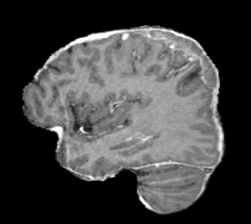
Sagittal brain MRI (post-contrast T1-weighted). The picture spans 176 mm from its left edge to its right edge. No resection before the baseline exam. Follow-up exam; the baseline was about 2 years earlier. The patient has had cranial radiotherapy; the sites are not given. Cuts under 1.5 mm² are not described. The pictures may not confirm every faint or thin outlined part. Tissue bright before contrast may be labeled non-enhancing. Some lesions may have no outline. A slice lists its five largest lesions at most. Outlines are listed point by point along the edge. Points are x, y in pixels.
{"lesions on this slice": 2, "lesion 1": "plaque-like enhancing deposit on both sides of the midline, 141 mm from end to end in three parts; parts at outline 144,25 160,25 197,40 218,70 217,112 223,128 224,153 214,169 215,142 220,131 211,118 210,100 217,81 213,68 211,88 207,88 200,79 200,65 188,63 183,50 173,50 163,41 147,40 147,34 132,31 119,32 91,43 78,42 47,63 61,47 88,34 and outline 74,172 78,172 78,175 74,175 and outline 104,174 108,174 110,177 106,178 104,181 99,180 87,181 84,180 82,177 80,177 80,175 88,175 91,177 94,176 102,177", "lesion 2": "plaque-like enhancing deposit over the right cerebellar hemisphere, 22 mm long and up to 4 mm thick; outline 207,173 211,174 210,178 208,179 207,184 205,185 205,189 203,192 203,194 202,194 197,200 194,200 194,197 197,195 198,190 200,189 201,182 203,181 203,177 204,175"}